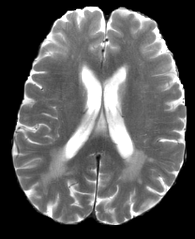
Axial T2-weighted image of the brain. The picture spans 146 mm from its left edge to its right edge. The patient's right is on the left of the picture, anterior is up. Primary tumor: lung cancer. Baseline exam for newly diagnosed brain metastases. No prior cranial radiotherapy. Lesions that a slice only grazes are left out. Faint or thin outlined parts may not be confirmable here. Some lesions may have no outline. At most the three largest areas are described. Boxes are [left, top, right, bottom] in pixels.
A lesion of 6 × 5 mm in the right parieto-occipital region has surrounding bright signal, in keeping with edema, over 24 × 14 mm. Extent of the bright signal: box [40, 162, 65, 190].